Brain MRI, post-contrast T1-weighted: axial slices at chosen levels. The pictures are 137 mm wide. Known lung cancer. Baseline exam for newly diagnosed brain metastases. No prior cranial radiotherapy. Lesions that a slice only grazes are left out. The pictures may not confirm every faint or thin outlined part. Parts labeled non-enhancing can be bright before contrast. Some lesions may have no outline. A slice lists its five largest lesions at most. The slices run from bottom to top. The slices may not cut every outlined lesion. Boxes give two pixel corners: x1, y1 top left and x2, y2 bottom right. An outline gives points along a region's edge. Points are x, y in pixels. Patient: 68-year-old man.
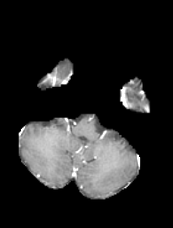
Slice 1: No metastasis recorded here.
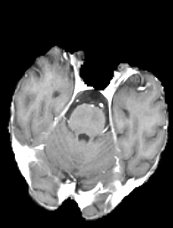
Slice 2: No lesion marked on this slice.
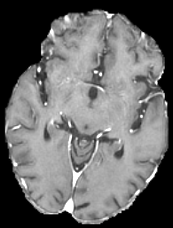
Slice 3: No metastasis is outlined at this level.
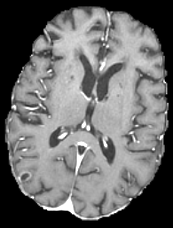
Slice 4: Faint lesion in the right parieto-occipital region, 11 × 9 mm, box x1=19 y1=171 x2=32 y2=181.
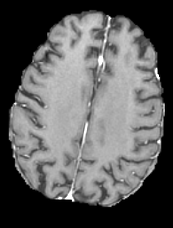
Slice 5: No metastasis recorded here.
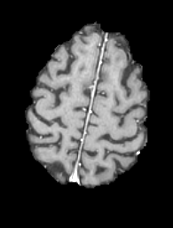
Slice 6: No metastasis recorded here.
Findings: A single metastasis is outlined in the right parieto-occipital region: 11 × 9 mm, 0.37 mL.